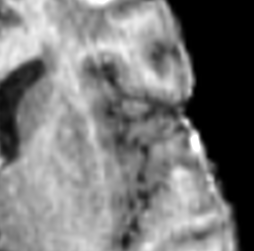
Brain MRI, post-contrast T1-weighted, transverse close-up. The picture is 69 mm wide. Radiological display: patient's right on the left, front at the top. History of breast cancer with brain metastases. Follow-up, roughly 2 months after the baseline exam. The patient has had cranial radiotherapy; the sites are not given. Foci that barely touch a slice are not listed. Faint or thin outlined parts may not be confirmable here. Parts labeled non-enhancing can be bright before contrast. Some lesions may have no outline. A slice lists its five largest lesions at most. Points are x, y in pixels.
An enhancing mass, 9 × 1 mm in the part shown, lies in the left frontal lobe. Position: (92, 2). There is an enhancing nodule in the left frontotemporal region, measuring 8 × 7 mm. In the picture: (180, 179).